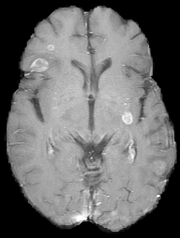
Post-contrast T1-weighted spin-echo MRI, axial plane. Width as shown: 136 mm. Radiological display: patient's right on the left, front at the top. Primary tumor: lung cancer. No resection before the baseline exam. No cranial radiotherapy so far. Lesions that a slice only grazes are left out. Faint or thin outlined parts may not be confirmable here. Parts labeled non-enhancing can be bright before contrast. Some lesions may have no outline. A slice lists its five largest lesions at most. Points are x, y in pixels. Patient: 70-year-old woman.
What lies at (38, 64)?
An enhancing lesion, 15 × 12 mm, lies in the right frontal lobe. A rim of enhancement surrounds a non-enhancing core.